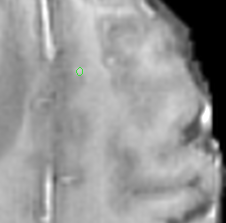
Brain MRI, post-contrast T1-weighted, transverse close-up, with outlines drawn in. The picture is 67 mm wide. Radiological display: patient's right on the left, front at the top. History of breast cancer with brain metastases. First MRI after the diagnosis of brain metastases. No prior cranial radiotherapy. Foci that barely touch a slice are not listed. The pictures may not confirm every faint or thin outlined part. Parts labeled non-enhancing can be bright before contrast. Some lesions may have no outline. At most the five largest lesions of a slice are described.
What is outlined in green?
A poorly enhancing lesion, 2 mm, lies in the left frontal lobe.